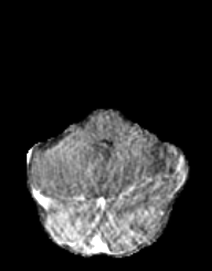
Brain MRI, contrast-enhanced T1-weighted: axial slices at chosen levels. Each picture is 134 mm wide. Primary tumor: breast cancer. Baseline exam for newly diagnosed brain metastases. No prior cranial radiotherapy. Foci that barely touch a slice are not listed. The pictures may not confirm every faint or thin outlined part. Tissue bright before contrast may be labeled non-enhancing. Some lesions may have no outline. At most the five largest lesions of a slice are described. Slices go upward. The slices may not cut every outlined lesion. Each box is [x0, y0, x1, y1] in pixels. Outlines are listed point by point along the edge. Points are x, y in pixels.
Slice 1: No metastasis recorded here.
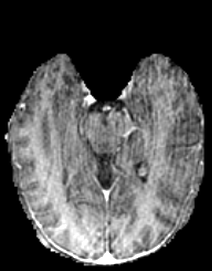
Slice 2: No lesion marked on this slice.
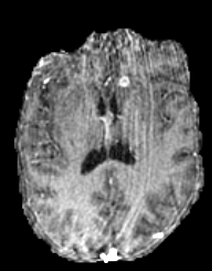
Slice 3: Enhancing nodule in the left cerebral hemisphere, 8 × 8 mm.
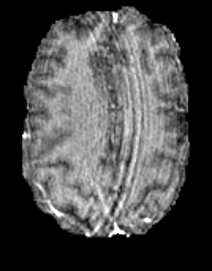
Slice 4: No metastasis recorded here.
- One metastasis of 8 × 8 mm (0.27 mL) lies in the left cerebral hemisphere.